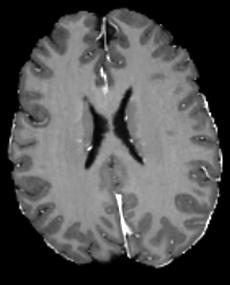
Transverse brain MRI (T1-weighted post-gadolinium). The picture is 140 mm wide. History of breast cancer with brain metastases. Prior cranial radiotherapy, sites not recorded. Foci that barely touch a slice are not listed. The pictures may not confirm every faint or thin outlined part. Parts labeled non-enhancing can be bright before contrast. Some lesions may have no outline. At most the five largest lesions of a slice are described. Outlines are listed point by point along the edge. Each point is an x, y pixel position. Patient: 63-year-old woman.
- Three lesions are outlined on this slice.
- A plaque-like enhancing deposit, 25 mm from end to end in two parts, lies over the right cerebral hemisphere. Its enhancement is faint at this level. In the picture: parts at outline (46, 242) (50, 242) (54, 245) (57, 245) (58, 246) (58, 253) (55, 253) (55, 251) (53, 249) (51, 249) (50, 247) (46, 244) and outline (63, 255) (80, 261) (80, 265) (75, 264) (73, 261) (66, 260) (65, 258) (62, 257).
- Over the left cerebral hemisphere there is a sheet-like enhancing lesion, 81 mm from end to end in six parts. Position: largest parts at outline (211, 215) (210, 223) (207, 226) (207, 230) (204, 232) (205, 234) (195, 245) (192, 245) (195, 240) (195, 238) (201, 233) (203, 229) (203, 226) (206, 222) (207, 218) and outline (215, 202) (218, 202) (215, 206) (215, 210) (211, 214) and outline (219, 149) (221, 149) (221, 152) (222, 153) (222, 173) (221, 174) (221, 177) (219, 177) (219, 172) (221, 171) (221, 158) (219, 157) (218, 155).
- A sheet-like enhancing lesion, 24 mm from end to end in three parts, lies over the left cerebral hemisphere. Position: parts at outline (202, 95) (206, 96) (207, 107) (206, 104) (204, 103) and outline (207, 109) (210, 109) (210, 112) (207, 112) and (216, 129).